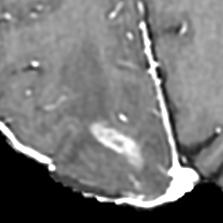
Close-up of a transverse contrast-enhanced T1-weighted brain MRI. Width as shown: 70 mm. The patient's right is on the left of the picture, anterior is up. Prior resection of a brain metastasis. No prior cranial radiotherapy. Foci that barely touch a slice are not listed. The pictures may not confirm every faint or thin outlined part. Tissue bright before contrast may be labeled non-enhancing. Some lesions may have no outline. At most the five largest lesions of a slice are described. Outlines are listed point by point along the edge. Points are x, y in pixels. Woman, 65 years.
In the right frontoparietal region there is enhancement along the surgical cavity, 20 mm long and up to 7 mm thick. Location in the picture: outline 96,122 110,124 132,135 140,147 140,155 144,158 144,164 136,169 123,156 102,146 91,135 91,125.